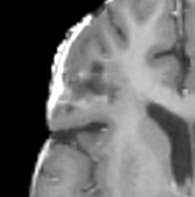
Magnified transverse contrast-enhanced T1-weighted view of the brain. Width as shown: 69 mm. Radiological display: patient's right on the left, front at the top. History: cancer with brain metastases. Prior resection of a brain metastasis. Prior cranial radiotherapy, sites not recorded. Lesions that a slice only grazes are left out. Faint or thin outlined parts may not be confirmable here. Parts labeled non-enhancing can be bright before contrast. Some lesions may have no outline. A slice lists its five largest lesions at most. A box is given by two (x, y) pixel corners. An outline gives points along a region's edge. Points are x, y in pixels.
There is a surgical cavity in the right frontal lobe, 18 × 16 mm on this slice. Position: box (69, 59)-(119, 101). Enhancement along the surgical cavity, 17 × 11 mm in two parts, lies in the right frontal lobe. Its enhancement is faint at this level. In the picture: parts at outline (64, 80) (72, 87) (69, 94) (71, 95) (71, 98) (74, 101) (85, 101) (88, 103) (92, 103) (93, 108) (80, 109) (77, 107) (72, 107) (69, 103) (58, 103) (60, 97) (63, 97) (67, 94) (63, 92) and box (97, 95)-(107, 101).